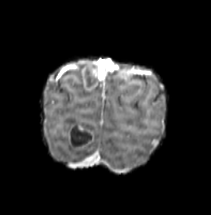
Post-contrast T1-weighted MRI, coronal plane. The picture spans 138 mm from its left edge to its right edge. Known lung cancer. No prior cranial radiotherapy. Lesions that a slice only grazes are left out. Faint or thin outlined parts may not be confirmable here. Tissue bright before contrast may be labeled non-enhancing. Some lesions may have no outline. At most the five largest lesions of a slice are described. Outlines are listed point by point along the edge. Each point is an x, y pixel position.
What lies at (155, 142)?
Near the tentorium on the left there is an enhancing metastasis, 6 × 6 mm.
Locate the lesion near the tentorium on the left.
Outline (153, 139) (161, 141) (157, 147) (152, 147).
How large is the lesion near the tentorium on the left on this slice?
About 6 × 6 mm.